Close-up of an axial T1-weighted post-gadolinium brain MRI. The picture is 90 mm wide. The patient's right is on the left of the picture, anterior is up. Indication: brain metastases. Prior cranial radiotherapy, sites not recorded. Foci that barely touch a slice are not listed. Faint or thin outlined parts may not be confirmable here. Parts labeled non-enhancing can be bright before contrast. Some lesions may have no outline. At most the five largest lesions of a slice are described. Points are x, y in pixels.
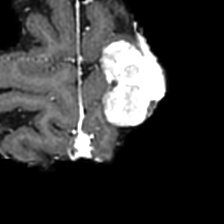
Findings: At the surface of the paramedian frontal region there is an enhancing metastasis, 4 mm in the part shown. Location in the picture: (86, 2). An enhancing lesion, 38 × 28 mm, lies in the left frontoparietal region. Position: (136, 79).
Impression: Multiple brain metastases.